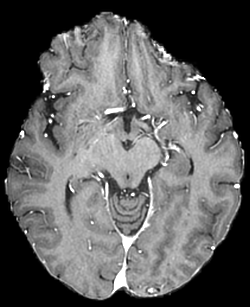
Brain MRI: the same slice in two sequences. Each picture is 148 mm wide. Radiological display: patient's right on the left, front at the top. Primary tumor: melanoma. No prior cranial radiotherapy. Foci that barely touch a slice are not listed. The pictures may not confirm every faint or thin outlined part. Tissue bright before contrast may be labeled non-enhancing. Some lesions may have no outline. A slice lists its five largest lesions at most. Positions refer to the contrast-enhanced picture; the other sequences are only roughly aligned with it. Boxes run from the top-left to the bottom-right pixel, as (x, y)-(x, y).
T1-weighted post-gadolinium image.
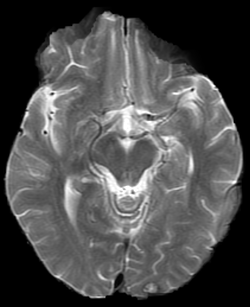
T2-weighted image.
Findings: A lesion in the left occipital lobe measures 12 × 8 mm. It has a part labeled non-enhancing. Position: box (143, 279)-(161, 293).
Impression: Metastasis in the left occipital lobe.